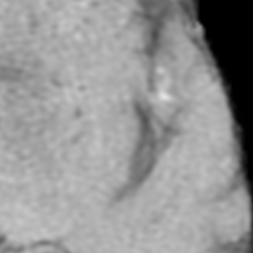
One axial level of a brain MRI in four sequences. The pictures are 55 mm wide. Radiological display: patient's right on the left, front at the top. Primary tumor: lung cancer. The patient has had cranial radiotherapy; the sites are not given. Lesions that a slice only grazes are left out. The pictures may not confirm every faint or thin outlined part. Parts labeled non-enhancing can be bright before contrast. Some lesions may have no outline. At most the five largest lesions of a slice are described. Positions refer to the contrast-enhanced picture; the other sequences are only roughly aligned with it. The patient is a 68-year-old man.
Pre-contrast T1-weighted image.
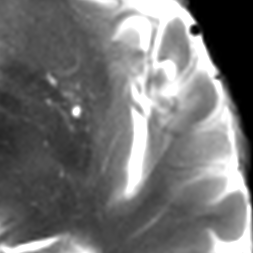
T2-weighted image.
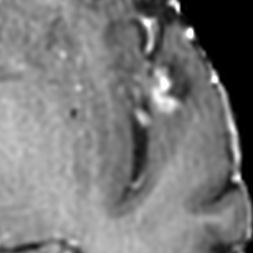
T1-weighted post-gadolinium image.
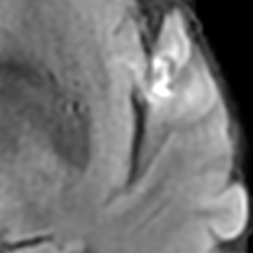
T2 FLAIR image.
Findings: A resection cavity of 10 × 6 mm lies in the left frontotemporal region. T2/FLAIR-bright signal of 8 × 3 mm, edema or treatment change, borders it. In the left temporo-insular region there is enhancement along the surgical cavity, 10 × 6 mm. The same patch of bright signal touches it.
Impression: Enhancement along the surgical cavity in the left temporo-insular region.